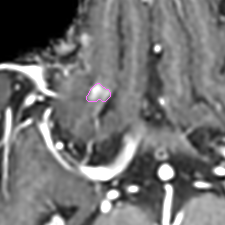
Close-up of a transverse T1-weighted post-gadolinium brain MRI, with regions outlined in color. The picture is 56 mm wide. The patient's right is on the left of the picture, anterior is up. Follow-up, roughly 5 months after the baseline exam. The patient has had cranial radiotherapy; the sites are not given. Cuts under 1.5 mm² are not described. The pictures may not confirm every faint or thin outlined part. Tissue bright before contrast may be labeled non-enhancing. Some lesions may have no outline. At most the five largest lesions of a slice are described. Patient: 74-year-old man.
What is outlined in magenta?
An enhancing lesion, 6 × 5 mm, lies in the right frontal lobe.